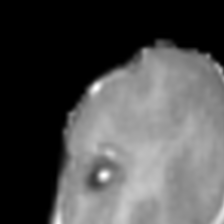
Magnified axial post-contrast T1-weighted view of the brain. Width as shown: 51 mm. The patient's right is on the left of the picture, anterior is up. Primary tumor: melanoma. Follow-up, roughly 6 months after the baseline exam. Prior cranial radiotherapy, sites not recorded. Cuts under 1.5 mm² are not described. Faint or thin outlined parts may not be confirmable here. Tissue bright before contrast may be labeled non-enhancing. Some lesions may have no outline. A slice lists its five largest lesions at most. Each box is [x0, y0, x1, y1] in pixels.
- An enhancing nodule in the right temporal lobe measures 4 mm. In the picture: box [97, 167, 112, 183].
- In the right temporal lobe there is a lesion, 2 mm. It is faint on this slice. In the picture: box [106, 149, 115, 158].